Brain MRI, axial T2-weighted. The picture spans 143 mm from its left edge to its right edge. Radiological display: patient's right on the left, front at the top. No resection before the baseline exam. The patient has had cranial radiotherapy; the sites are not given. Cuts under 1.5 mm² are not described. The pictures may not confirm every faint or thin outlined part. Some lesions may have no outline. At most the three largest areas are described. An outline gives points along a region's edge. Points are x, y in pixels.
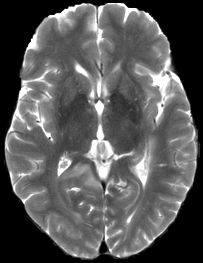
Findings: A lesion of 9 × 4 mm in the right parieto-occipital region has surrounding bright signal, in keeping with edema, over 29 × 17 mm. Extent of the bright signal: outline 79,164 88,164 92,166 93,171 101,184 100,191 87,188 86,184 89,185 90,182 84,175 81,179 74,179 68,182 62,180 65,172.
Impression: Perilesional edema.